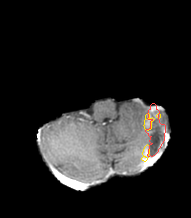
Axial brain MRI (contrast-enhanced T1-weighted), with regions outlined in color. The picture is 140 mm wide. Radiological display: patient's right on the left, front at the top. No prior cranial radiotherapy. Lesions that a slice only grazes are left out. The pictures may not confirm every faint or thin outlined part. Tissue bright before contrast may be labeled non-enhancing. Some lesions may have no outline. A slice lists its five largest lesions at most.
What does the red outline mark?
There is a surgical cavity in the left cerebellar hemisphere, 38 × 14 mm on this slice.
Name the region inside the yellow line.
Enhancement along the surgical cavity, 12 mm long and up to 4 mm thick, lies in the left cerebellar hemisphere. In the left cerebellar hemisphere there is enhancement along the surgical cavity, 15 × 10 mm in two parts.